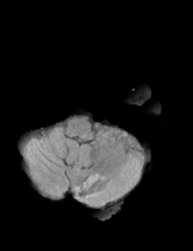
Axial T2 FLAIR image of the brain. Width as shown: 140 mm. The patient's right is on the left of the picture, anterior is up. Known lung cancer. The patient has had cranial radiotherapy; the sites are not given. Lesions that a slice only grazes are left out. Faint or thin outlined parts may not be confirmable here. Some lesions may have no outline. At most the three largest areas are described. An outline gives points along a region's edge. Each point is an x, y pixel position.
- An area of bright signal 14 × 7 mm across, edema or treatment change, touches no outlined lesion on this slice. Extent of the bright signal: outline 95,174 99,174 101,177 104,176 106,177 106,180 100,180 100,179 96,183 89,184 88,183 88,177 93,176.
- Edema of 13 × 3 mm is seen at this level, with no outlined lesion in it. Extent of the bright signal: outline 100,191 103,191 103,193 100,194 99,195 99,196 95,196 94,197 90,197 88,198 87,197 86,197 87,195 89,195 90,194 94,194 95,193 99,193 100,192.